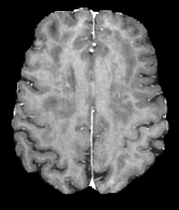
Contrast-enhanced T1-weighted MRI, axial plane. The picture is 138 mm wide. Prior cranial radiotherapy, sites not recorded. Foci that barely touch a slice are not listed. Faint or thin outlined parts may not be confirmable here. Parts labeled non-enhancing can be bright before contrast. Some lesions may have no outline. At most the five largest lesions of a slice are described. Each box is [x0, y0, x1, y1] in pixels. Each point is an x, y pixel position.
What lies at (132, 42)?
An enhancing lesion, 2 mm, lies in the left frontal lobe.
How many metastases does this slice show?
One: 2 mm in the left frontal lobe.
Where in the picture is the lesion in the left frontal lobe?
Box [131, 41, 134, 44].